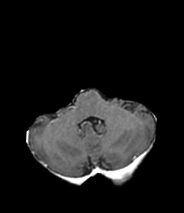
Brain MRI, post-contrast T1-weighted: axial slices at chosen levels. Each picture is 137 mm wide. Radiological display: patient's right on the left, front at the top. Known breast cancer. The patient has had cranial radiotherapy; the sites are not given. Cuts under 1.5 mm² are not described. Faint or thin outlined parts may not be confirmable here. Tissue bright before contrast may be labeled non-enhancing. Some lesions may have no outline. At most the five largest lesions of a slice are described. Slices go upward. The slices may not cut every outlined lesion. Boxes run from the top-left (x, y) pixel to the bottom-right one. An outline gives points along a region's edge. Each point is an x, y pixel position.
Slice 1: No metastasis recorded here.
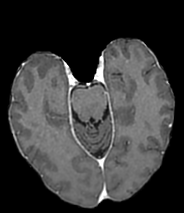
Slice 2: No lesion marked on this slice.
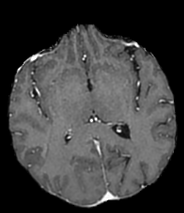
Slice 3: No metastasis recorded here.
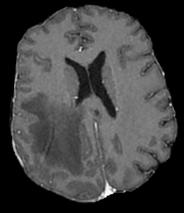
Slice 4: No lesion marked on this slice.
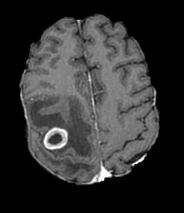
Slice 5: Enhancing lesion in the right frontoparietal region, 22 × 17 mm.
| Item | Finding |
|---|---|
| Metastasis | single, 22 × 17 mm in the right frontoparietal region, 3.5 mL |